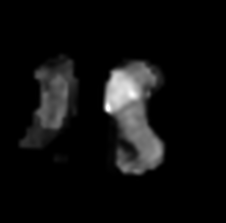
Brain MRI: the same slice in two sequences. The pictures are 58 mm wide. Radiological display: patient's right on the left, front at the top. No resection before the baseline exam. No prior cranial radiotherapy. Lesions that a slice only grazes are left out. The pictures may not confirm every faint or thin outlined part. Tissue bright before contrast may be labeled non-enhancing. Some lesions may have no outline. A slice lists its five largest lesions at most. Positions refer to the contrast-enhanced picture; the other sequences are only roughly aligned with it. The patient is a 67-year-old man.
Contrast-enhanced T1-weighted image.
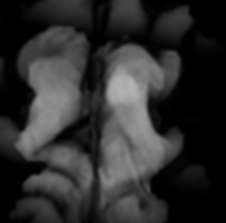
FLAIR image.
- An enhancing metastasis in the left frontal region measures 10 × 9 mm.